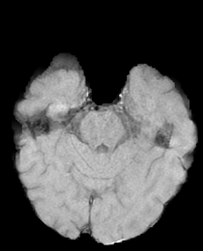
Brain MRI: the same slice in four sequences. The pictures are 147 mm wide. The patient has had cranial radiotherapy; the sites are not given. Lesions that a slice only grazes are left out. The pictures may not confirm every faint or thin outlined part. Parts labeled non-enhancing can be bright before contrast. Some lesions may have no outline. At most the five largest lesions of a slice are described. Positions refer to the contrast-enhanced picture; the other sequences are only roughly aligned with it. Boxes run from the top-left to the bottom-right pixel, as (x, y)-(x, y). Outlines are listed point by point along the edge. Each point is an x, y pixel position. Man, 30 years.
Pre-contrast T1-weighted image.
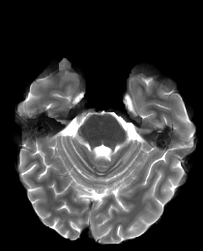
T2-weighted image.
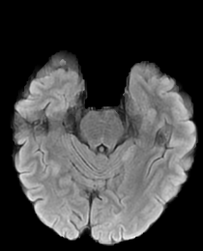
T2 FLAIR image.
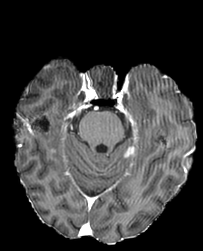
Post-contrast T1-weighted image.
- Two lesions are outlined on this slice.
- There is a faint lesion in the right temporal lobe, measuring 4 mm. There is no edema around it at this level. In the picture: box (51, 149)-(56, 153).
- There is an enhancing metastasis near the tentorium on the left, measuring 11 × 6 mm. Location in the picture: outline (128, 147) (135, 147) (135, 152) (132, 156) (130, 156) (125, 159) (124, 153).